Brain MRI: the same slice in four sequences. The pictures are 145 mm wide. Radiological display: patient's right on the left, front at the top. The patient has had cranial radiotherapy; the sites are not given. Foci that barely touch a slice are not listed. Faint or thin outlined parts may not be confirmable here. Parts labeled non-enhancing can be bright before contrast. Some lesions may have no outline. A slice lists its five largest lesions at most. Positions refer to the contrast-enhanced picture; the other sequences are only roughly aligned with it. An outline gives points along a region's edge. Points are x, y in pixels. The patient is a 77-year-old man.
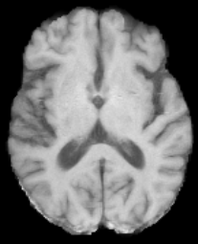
Pre-contrast T1-weighted image.
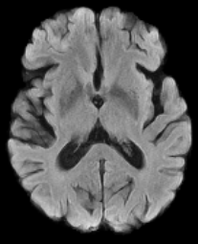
T2 FLAIR image.
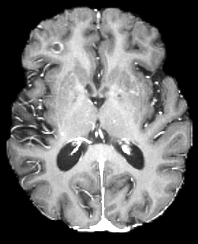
Post-contrast T1-weighted image.
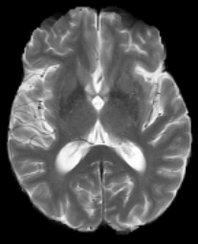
T2-weighted image.
A centrally non-enhancing metastasis, 11 × 10 mm, lies in the right frontal lobe. It enhances as a rim around a non-enhancing center. Bright T2/FLAIR signal (edema or treatment change) of 14 × 7 mm is outlined beside it. Location in the picture: outline 56,41 64,45 64,51 58,54 52,52 52,42.